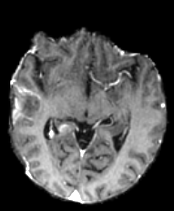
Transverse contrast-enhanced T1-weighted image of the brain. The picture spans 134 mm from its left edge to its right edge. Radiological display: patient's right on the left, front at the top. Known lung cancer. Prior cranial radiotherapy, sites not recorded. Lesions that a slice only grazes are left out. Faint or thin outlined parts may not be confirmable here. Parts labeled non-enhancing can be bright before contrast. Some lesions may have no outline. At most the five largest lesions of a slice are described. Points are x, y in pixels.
- A resection cavity of 32 × 26 mm lies in the right temporoparietal region. Position: (30, 104).
- In the right temporal lobe there is enhancement along the surgical cavity, 9 × 7 mm. In the picture: (16, 102).
- In the right frontotemporal region there is enhancing tissue at the cavity margin, 22 mm long and up to 5 mm thick. In the picture: (21, 89).
- An enhancing metastasis in the right cerebral hemisphere measures 9 × 7 mm. In the picture: (63, 127).